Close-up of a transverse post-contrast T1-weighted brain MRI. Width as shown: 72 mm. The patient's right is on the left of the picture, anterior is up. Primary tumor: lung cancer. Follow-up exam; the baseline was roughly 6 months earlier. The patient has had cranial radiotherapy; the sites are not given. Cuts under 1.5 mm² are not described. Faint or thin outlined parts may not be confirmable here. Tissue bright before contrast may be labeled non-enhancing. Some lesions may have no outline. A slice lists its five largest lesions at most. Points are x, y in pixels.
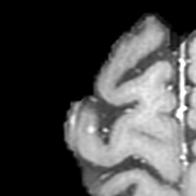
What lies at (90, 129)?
An enhancing metastasis, 4 mm, lies in the right frontal region.
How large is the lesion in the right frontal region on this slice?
About 4 mm.